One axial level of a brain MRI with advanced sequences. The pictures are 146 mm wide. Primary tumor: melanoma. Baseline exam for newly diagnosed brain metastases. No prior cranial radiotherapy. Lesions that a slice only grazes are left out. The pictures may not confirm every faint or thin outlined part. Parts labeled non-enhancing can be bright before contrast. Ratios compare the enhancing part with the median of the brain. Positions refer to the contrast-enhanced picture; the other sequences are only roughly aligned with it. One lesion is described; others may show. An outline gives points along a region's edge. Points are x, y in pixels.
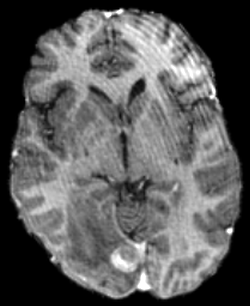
T1-weighted post-gadolinium image.
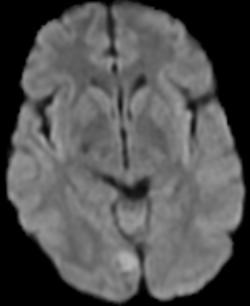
Diffusion-weighted image.
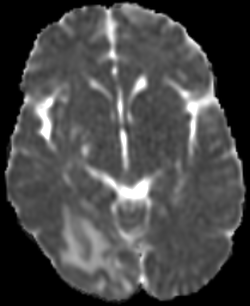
ADC map.
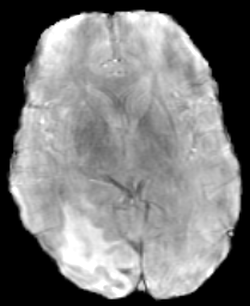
Susceptibility-weighted image.
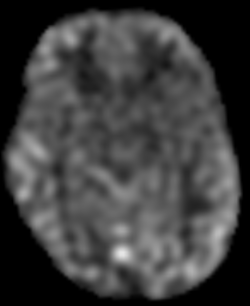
ASL perfusion image.
{"lesion": "enhancing lesion near the tentorium on the right, 19 × 17 mm; outline 122,245 131,245 140,255 140,263 132,272 120,272 109,263 111,252", "ADC": "ratio 1.3", "susceptibility": "no marked signal loss", "perfusion": "ratio 1.9"}